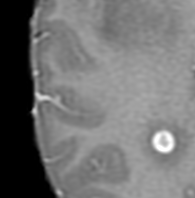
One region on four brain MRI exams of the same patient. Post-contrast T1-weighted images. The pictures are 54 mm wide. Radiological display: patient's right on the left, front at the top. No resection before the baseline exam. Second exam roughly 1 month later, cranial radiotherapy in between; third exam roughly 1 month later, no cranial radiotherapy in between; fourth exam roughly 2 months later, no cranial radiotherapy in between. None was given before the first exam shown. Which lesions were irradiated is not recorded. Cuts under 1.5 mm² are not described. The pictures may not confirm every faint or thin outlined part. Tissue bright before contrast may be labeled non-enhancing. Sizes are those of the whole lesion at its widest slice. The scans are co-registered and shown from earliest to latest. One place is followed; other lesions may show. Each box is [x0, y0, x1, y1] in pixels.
First exam: no lesion outlined at this place.
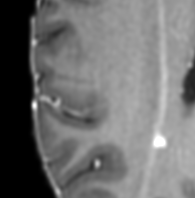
Second exam: no lesion outlined at this place.
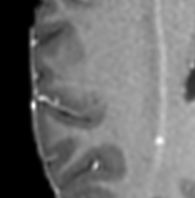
Third exam: no lesion outlined at this place.
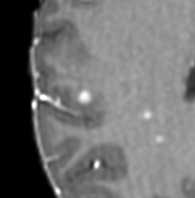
Fourth exam: 4 mm, 0.02 mL, box [141, 113, 154, 122].
A lesion in the right parietal lobe is followed. On the second exam, it has no outline yet. On the third exam, it has no outline yet. On the fourth exam, it is new, measuring 4 mm.